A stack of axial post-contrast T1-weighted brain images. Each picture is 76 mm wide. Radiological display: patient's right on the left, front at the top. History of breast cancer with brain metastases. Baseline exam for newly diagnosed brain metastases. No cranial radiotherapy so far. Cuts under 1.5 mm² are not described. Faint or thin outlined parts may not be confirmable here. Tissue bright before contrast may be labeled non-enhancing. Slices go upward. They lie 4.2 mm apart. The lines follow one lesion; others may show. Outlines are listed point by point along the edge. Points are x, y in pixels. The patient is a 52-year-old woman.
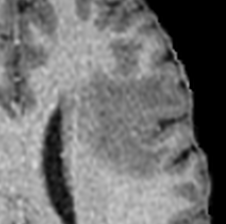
Slice 1: the lesion has no outline here.
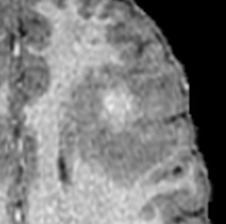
Slice 2: 16 × 14 mm, outline (115, 87) (126, 87) (135, 94) (139, 113) (131, 128) (119, 133) (98, 114) (104, 92).
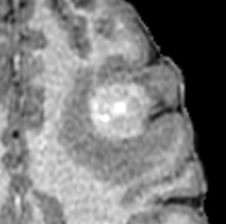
Slice 3: 22 × 22 mm, outline (112, 80) (139, 82) (153, 101) (137, 140) (117, 143) (92, 128) (88, 101).
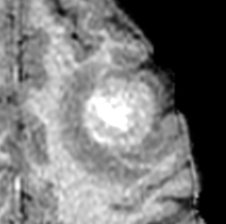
Slice 4: 27 × 24 mm, outline (113, 76) (143, 81) (157, 98) (152, 132) (134, 151) (99, 146) (84, 128) (91, 92).
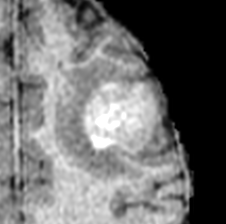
Slice 5: 28 × 26 mm, outline (110, 80) (145, 83) (156, 92) (156, 133) (137, 155) (94, 150) (87, 137) (87, 102).
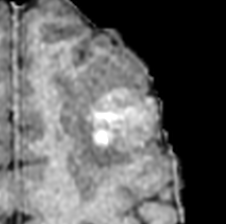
Slice 6: 26 × 22 mm, outline (115, 86) (159, 102) (156, 133) (142, 147) (103, 149) (91, 140) (88, 109).
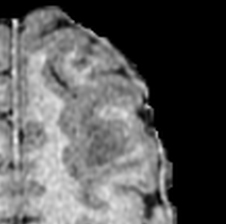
Slice 7: 12 × 6 mm, outline (119, 104) (129, 104) (134, 108) (136, 118) (127, 123) (121, 119) (104, 118) (102, 113) (106, 108).
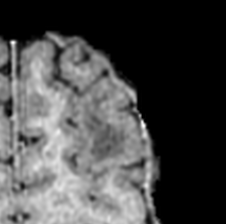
Slice 8: the lesion has no outline here.
{"lesion": "enhancing metastasis in the left frontal lobe", "size": "28 × 26 mm axial, 25 mm high, 7.9 mL"}